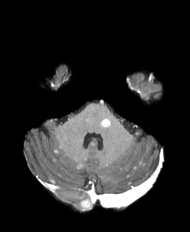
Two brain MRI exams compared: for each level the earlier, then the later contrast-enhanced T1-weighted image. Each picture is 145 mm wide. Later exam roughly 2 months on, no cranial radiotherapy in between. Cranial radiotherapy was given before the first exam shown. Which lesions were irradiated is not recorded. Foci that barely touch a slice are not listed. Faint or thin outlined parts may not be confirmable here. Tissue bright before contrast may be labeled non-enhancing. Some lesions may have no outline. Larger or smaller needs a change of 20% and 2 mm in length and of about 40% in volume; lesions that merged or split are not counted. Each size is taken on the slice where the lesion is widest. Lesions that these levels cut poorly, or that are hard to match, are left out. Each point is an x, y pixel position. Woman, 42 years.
Level 1, earlier: lesion in the left posterior fossa, 9 mm, (105, 123).
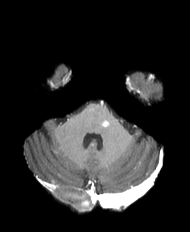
Level 1, later: the lesion in the left posterior fossa measures 7 mm against 9 mm before (volume 0.27 to 0.12 mL), (105, 123).
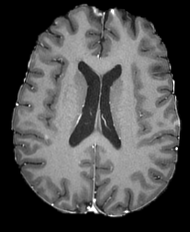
Level 2, earlier: lesion in the right parietal lobe, 4 mm, faint, (46, 136); lesion in the right frontal lobe, 2 mm, faint, (32, 59).
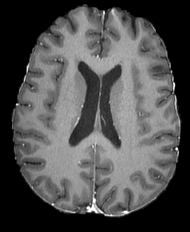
Level 2, later: the lesion in the right parietal lobe has no outline now; it measured 4 mm; the lesion in the right frontal lobe is not outlined any more (2 mm before).
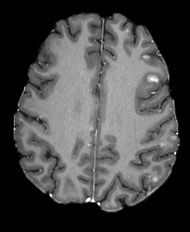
Level 3, earlier: lesion in the left frontal lobe, 10 mm, (151, 78); lesion in the left parietal lobe, 5 mm, (154, 179); lesion in the left frontal lobe, 2 mm, (170, 108).
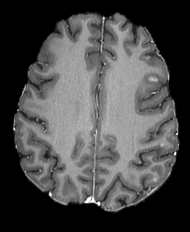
Level 3, later: the lesion in the left frontal lobe measures 9 mm against 10 mm before (volume 0.27 to 0.17 mL), (153, 79); the lesion in the left parietal lobe has a volume of 0.04 mL, previously 0.06 mL, (155, 179); the lesion in the left frontal lobe is not outlined any more (2 mm before).
Findings: Among the lesions described: three no longer outlined.